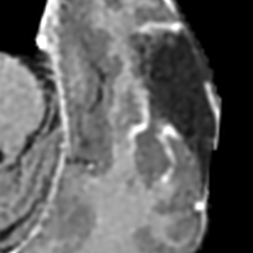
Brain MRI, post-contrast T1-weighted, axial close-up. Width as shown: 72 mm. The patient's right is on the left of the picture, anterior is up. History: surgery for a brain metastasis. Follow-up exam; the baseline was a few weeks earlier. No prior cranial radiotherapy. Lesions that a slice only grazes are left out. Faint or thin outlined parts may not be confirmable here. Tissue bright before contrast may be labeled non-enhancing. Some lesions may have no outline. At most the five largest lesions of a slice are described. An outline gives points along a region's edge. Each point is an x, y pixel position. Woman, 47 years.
{"cavity": "in the left temporal lobe, 45 × 24 mm; outline 156,31 181,31 191,38 204,71 207,112 182,132 171,125 160,128 158,138 167,143 170,166 156,185 146,187 133,172 135,139 150,115 133,39", "lesion 1": "enhancement along the surgical cavity in the left temporal lobe, 47 × 15 mm in four parts; largest parts at outline 143,101 147,101 150,109 149,123 136,139 138,148 135,153 135,167 131,171 126,155 128,128 139,122 and outline 149,21 180,21 182,28 177,32 141,34 140,28 and outline 161,125 173,125 179,136 170,140 170,148 175,154 174,162 170,162 167,154 167,145 157,138"}